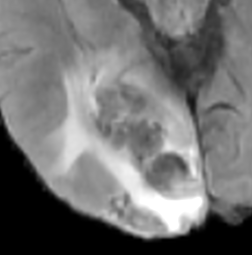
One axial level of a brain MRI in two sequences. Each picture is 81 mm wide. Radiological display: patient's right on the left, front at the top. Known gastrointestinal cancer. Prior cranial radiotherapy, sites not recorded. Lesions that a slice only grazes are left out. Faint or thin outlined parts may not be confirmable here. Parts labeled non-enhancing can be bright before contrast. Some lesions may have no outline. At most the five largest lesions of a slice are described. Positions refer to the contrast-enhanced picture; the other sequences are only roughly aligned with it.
T2 FLAIR image.
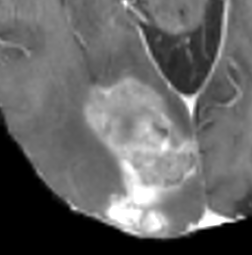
Post-contrast T1-weighted image.
Findings: A metastasis in the right parieto-occipital region measures 53 × 35 mm. It has a part labeled non-enhancing. Edema of 53 × 32 mm is outlined next to it on this slice.
Impression: Lesion in the right parieto-occipital region.